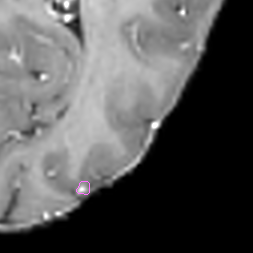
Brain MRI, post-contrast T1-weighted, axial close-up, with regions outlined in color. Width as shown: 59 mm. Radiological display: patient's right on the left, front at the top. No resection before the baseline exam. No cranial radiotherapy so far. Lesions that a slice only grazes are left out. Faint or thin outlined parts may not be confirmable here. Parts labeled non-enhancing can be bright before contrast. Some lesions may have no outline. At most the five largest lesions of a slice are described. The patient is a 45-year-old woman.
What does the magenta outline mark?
There is a metastasis in the left occipital lobe, measuring 3 mm.